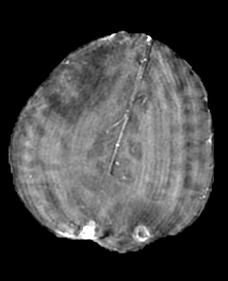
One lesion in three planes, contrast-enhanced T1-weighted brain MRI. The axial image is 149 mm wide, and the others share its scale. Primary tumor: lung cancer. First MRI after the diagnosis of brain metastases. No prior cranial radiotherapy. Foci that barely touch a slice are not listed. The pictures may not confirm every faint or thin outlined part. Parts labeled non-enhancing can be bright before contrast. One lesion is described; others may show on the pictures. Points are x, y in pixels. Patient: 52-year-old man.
Axial: 12 × 12 mm, (141, 234).
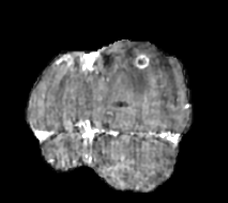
Coronal: 12 × 11 mm, (141, 61).
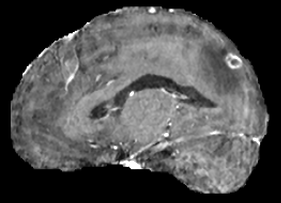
Sagittal: 14 × 10 mm, (233, 61).
The images show a metastatic lesion in the left parieto-occipital region. It measures 12 × 12 mm in the axial plane and 10 mm in total height, with a volume of 0.69 mL. The non-enhancing core makes up 15% of its volume.